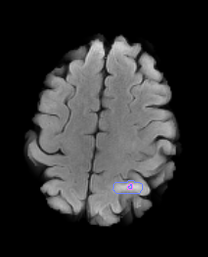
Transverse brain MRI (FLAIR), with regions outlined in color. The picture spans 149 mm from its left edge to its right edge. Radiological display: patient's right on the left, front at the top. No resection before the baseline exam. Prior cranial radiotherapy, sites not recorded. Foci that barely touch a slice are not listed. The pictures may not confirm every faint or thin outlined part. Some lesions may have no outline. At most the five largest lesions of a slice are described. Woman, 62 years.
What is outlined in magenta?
A metastasis in the left parietal lobe measures 4 mm.
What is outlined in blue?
FLAIR-bright signal (edema or treatment change), covering 1.4 cm² of this slice.